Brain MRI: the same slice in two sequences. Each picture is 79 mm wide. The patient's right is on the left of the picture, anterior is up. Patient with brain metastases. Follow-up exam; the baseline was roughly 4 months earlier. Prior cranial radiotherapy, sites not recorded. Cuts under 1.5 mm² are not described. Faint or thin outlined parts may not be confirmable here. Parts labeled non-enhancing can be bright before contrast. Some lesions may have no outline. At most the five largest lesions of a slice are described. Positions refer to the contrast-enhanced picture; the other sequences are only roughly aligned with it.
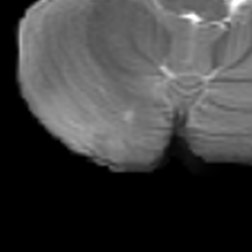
T2-weighted image.
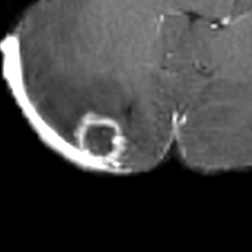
Post-contrast T1-weighted image.
An enhancing mass in the right cerebellar hemisphere measures 20 × 16 mm. It is ring-enhancing. Surrounding edema measures 31 × 22 mm on this slice.